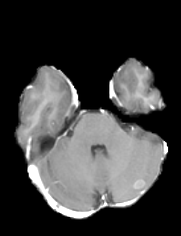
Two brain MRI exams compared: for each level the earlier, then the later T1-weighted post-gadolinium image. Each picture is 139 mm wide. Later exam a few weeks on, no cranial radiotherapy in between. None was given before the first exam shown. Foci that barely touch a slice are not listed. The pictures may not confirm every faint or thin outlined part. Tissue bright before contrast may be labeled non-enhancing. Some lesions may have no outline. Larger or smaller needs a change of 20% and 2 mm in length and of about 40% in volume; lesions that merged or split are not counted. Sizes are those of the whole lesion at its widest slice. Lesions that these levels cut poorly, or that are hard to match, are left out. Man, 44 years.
Level 1, earlier: lesion in the left cerebellar hemisphere, 11 mm, faint.
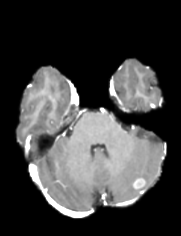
Level 1, later: the lesion in the left cerebellar hemisphere measures 12 mm against 11 mm before (volume 0.30 to 0.42 mL).
Findings: Outlined metastases on the whole exam: one earlier, one now. Their volume is 0.42 mL, previously 0.30 mL.